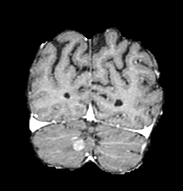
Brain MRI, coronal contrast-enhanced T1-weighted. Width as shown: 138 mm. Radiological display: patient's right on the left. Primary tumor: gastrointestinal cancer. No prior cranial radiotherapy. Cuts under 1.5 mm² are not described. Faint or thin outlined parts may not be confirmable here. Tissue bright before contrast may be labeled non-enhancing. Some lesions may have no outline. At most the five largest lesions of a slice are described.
- In the right cerebellar hemisphere there is an enhancing lesion, 10 × 8 mm.